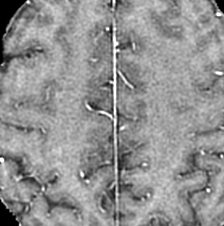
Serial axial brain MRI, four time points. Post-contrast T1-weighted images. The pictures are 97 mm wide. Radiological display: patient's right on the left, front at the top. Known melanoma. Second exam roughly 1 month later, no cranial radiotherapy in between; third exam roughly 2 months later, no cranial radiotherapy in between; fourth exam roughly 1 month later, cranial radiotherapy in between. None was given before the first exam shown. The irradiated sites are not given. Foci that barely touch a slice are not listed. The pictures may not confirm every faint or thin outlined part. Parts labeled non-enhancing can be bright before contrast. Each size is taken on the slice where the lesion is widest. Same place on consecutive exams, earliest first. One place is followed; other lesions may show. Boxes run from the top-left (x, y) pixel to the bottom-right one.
First exam: no lesion outlined at this place.
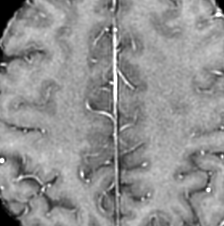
Second exam: no lesion outlined at this place.
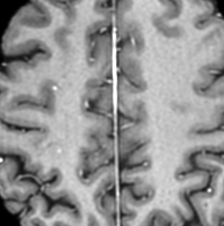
Third exam: 3 mm, 0.02 mL, box (53, 86) to (58, 92).
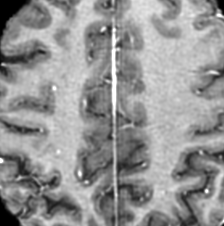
Fourth exam: 3 mm, 0.02 mL, box (51, 85) to (58, 92).
The images follow a metastasis in the right frontal lobe. On the second exam, it has no outline yet. On the third exam, it was not there before and measures 3 mm. On the fourth exam, it measures 3 mm, previously 3 mm (volume 0.02 to 0.02 mL).